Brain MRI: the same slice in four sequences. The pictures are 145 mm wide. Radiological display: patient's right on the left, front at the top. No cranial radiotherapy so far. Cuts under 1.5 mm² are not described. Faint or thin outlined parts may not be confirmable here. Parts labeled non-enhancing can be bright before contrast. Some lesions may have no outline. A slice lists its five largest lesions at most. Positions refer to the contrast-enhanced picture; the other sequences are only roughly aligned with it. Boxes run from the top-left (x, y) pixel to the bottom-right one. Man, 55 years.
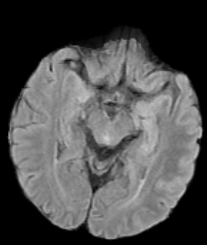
T2 FLAIR image.
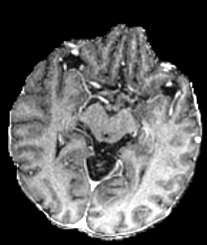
T1-weighted post-gadolinium image.
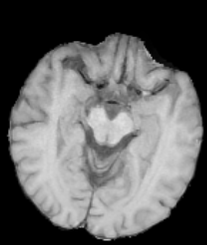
Unenhanced T1-weighted image.
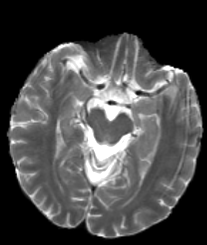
T2-weighted image.
There is a thin, surface-based enhancing metastasis over the right temporal region, measuring 32 mm long and up to 3 mm thick. Position: box (8, 111) to (11, 156).